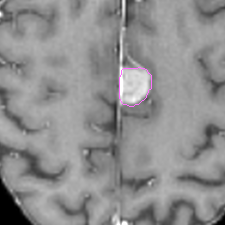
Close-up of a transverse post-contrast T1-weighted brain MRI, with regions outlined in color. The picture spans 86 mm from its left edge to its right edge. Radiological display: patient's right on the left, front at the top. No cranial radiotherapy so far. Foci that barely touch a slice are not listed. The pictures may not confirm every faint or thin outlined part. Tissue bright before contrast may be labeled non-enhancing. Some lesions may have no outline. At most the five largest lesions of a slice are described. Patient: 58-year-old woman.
Magenta: tumor.
A metastatic lesion in the left cerebral hemisphere measures 16 × 14 mm.